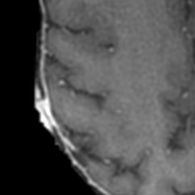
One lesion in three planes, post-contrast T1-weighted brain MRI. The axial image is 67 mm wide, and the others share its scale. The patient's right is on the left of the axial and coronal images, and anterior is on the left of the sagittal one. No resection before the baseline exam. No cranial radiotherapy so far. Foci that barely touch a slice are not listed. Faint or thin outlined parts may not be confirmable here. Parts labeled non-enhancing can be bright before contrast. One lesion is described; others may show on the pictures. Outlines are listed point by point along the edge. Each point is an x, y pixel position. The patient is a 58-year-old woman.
Axial: 28 mm long and up to 5 mm thick, outline (41, 60) (45, 62) (43, 71) (51, 103) (51, 115) (55, 119) (63, 138) (54, 129) (53, 130) (53, 135) (45, 129) (40, 121) (40, 114) (36, 109) (35, 88) (41, 91) (41, 100) (44, 99) (44, 91) (40, 82).
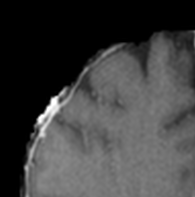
Coronal: 15 mm long and up to 4 mm thick, outline (61, 90) (67, 92) (66, 96) (69, 98) (69, 103) (63, 104) (59, 108) (49, 125) (45, 127) (38, 125) (37, 118) (44, 113) (51, 98).
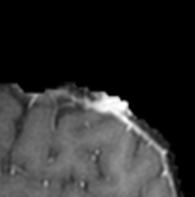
Sagittal: 24 mm from end to end in two parts, parts at outline (73, 98) (88, 98) (88, 100) (73, 100) and outline (98, 92) (118, 96) (126, 102) (136, 116) (129, 118) (138, 122) (131, 124) (136, 126) (126, 126) (109, 112) (98, 112) (93, 108) (87, 108) (94, 99) (98, 98).
The images show a thin, surface-based enhancing metastasis over the right parietal region. It extends over 28 mm in the axial plane and 13 mm in height; volume 0.66 mL.